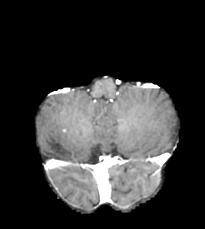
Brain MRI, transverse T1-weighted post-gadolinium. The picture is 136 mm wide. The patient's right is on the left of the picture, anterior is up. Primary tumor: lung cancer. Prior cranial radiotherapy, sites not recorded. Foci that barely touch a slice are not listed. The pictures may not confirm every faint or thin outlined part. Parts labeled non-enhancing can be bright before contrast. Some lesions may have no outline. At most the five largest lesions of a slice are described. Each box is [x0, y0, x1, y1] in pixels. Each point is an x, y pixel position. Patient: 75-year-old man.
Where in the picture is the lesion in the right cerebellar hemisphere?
Box [61, 128, 67, 133].
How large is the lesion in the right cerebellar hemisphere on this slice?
About 4 mm.
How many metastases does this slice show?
One: 4 mm in the right cerebellar hemisphere.